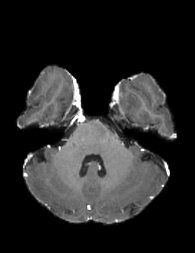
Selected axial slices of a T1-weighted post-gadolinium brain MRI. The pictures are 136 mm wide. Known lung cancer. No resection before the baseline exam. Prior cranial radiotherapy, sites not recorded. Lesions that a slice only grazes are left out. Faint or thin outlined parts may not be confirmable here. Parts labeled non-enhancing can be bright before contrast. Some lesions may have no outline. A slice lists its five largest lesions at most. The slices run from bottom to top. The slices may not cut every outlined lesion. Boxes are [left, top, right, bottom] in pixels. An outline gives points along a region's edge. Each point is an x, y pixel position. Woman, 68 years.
Slice 1: No metastasis is outlined at this level.
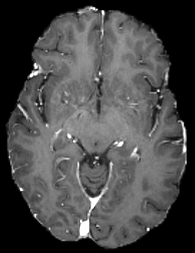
Slice 2: No lesion marked on this slice.
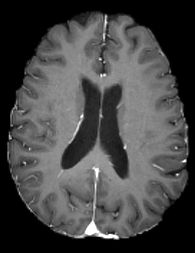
Slice 3: No metastasis recorded here.
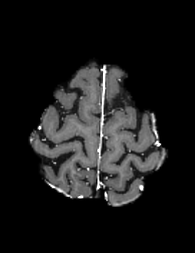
Slice 4: Sheet-like enhancing lesion over the right parietal region, 21 mm long and up to 3 mm thick, (56, 188).
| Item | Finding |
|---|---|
| Metastasis | single, 22 × 4 mm over the right parietal region, 0.15 mL |